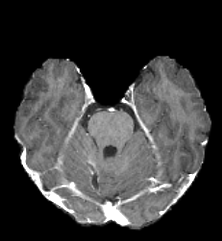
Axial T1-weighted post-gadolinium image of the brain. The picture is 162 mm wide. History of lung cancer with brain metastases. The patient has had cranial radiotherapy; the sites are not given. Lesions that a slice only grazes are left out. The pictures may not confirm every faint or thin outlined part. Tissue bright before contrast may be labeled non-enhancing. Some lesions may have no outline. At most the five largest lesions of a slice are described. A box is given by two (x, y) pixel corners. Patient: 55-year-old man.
Findings: Postoperative cavity in the right posterior fossa, 27 × 10 mm. Position: box (86, 160)-(101, 195).
Impression: Surgical cavity.